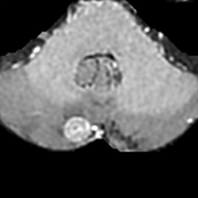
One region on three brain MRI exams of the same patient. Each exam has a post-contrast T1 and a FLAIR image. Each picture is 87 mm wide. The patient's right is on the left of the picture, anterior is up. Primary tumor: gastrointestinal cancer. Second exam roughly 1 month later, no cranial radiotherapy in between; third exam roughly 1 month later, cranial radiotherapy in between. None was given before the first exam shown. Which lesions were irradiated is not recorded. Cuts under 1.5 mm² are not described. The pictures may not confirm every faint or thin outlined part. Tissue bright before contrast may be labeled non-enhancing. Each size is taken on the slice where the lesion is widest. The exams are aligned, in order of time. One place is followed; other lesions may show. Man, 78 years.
First exam: 13 × 12 mm, 0.88 mL.
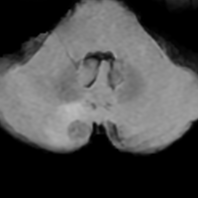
First exam, FLAIR: edema 24 × 16 mm at this level, 2.4 mL in all.
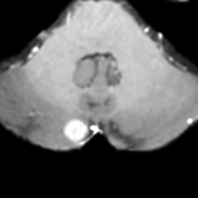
Second exam: 12 × 10 mm, 0.69 mL.
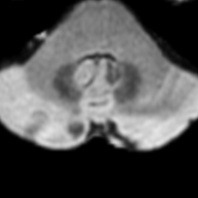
Second exam, FLAIR image.
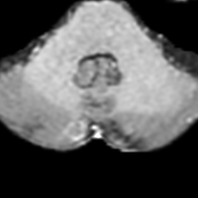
Third exam: 12 × 9 mm, 0.46 mL.
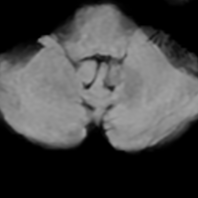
Third exam, FLAIR: no edema outlined at this level.
Findings: Target: a lesion in the right cerebellar hemisphere. On the second exam, it measures 12 mm, previously 13 mm (volume 0.88 to 0.69 mL). On the third exam, it measures 12 mm, previously 12 mm (volume 0.69 to 0.46 mL). Over the same time the edema decreased from 2.4 to 0.12 mL.